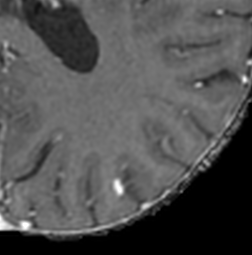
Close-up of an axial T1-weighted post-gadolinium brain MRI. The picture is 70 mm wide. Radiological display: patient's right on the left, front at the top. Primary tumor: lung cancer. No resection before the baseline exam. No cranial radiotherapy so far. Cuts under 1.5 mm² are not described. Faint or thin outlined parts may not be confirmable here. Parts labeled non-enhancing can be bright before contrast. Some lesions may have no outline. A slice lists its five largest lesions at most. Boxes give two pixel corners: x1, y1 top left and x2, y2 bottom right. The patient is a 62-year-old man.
- An enhancing metastasis, 6 × 4 mm, lies in the left parieto-occipital region. Position: box x1=112 y1=178 x2=125 y2=198.